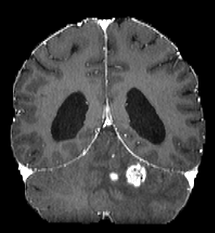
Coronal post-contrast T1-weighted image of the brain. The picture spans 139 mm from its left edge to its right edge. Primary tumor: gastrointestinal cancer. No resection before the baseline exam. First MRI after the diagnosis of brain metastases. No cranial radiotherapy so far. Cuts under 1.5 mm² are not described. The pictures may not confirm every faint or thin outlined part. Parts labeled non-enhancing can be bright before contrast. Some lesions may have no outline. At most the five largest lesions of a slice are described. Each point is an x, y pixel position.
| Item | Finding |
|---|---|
| Lesions on this slice | 3 |
| Lesion 1 | metastasis in the cerebellum near the midline, 8 × 8 mm; (113, 176) |
| Lesion 2 | enhancing metastasis in the cerebellum near the midline, 3 mm; (113, 155) |
| Lesion 3 | metastasis in the left cerebellar hemisphere, 15 × 14 mm; (136, 174) |